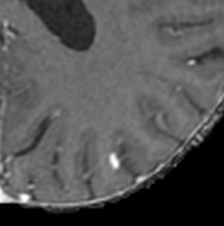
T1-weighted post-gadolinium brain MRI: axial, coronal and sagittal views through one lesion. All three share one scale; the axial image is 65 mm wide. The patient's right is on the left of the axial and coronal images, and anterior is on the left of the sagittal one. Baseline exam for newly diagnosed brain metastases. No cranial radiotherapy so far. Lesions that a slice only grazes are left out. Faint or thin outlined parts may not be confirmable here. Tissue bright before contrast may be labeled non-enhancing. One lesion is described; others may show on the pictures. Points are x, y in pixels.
Axial: 6 × 4 mm, (114, 161).
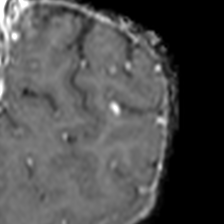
Coronal: 5 × 4 mm, (114, 106).
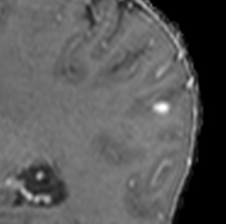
Sagittal: 6 × 5 mm, (160, 106).
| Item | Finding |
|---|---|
| Lesion | enhancing metastasis in the left parieto-occipital region |
| Size | 6 × 4 mm axial, 5 mm high, 0.05 mL |